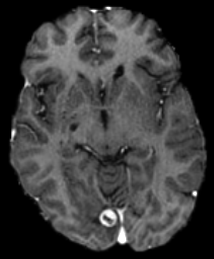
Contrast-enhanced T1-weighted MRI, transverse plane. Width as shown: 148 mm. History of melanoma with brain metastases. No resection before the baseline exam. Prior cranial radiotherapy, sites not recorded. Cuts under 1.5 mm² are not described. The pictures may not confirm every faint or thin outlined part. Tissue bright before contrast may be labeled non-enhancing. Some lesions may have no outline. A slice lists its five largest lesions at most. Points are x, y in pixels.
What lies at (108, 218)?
An enhancing metastasis, 14 × 13 mm, lies near the tentorium on the right. Its center does not enhance.
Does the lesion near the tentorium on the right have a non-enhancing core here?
Yes, a non-enhancing core is outlined in it.